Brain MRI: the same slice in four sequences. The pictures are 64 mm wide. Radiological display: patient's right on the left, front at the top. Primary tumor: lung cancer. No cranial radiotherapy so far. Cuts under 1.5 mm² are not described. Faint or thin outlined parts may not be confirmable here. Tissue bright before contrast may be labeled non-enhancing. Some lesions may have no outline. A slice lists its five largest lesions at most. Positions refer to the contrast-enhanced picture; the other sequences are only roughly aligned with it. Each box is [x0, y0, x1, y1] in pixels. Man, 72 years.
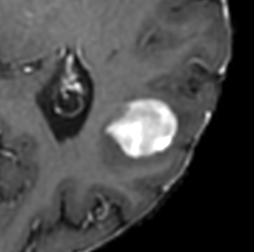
T1-weighted post-gadolinium image.
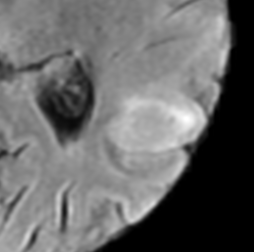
T2 FLAIR image.
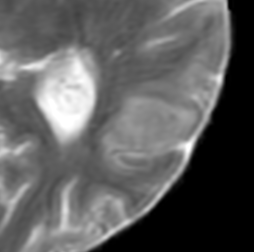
T2-weighted image.
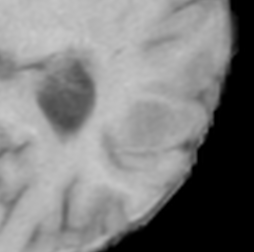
Unenhanced T1-weighted image.
There is an enhancing metastasis in the left temporoparietal region, measuring 19 × 16 mm. Bright T2/FLAIR signal (edema) of 24 × 19 mm surrounds it. Position: box [105, 97, 178, 158].